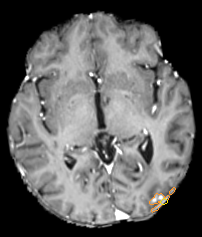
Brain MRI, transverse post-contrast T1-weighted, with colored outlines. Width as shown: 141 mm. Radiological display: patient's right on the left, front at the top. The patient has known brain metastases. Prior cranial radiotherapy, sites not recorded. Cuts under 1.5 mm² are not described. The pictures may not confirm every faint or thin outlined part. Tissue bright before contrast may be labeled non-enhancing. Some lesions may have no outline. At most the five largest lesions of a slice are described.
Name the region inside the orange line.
Over the left parieto-occipital region there is a plaque-like enhancing deposit, 23 mm from end to end in two parts. A non-enhancing core lies within it.
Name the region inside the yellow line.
The non-enhancing core, 4 mm.